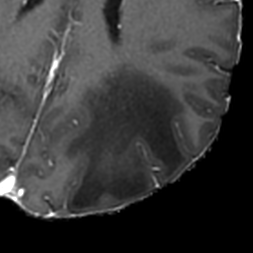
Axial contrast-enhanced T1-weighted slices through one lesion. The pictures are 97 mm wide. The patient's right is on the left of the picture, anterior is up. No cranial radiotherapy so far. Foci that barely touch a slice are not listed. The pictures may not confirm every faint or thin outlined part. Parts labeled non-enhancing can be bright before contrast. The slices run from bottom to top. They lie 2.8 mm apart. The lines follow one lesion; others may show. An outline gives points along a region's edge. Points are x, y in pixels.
Slice 1: the lesion has no outline here.
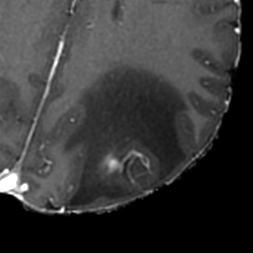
Slice 2: 7 × 6 mm, outline 106,156 114,156 120,164 119,168 108,169 103,164.
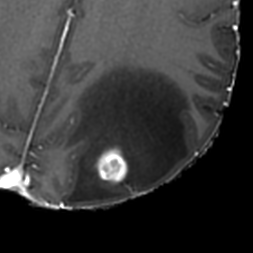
Slice 3: 15 × 13 mm, outline 109,147 119,147 127,158 129,174 120,184 104,182 94,168 98,156.
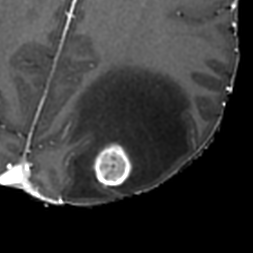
Slice 4: 18 × 15 mm, outline 110,143 119,143 131,161 127,183 116,187 99,184 92,168 94,157.
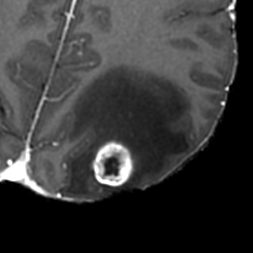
Slice 5: 18 × 17 mm, with a non-enhancing core, outline 107,140 127,147 134,160 134,173 119,188 98,183 91,171 94,153.
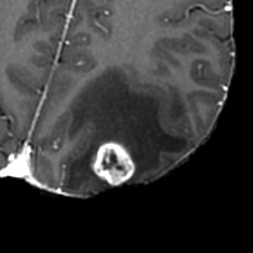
Slice 6: 18 × 17 mm, with a non-enhancing core, outline 107,140 121,143 135,160 135,176 125,185 109,186 89,169 94,153.
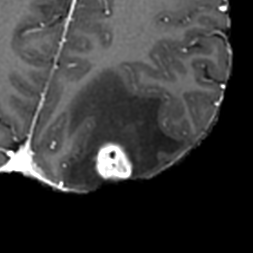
Slice 7: 16 × 14 mm, outline 106,142 117,142 128,153 131,179 100,179 93,157.
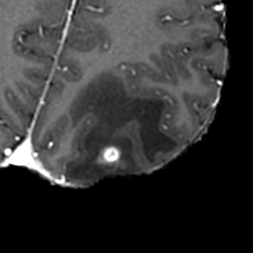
Slice 8: 10 × 9 mm, outline 106,147 118,147 121,150 123,164 121,167 100,165 98,161 100,152.
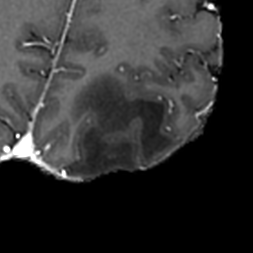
Slice 9: the lesion has no outline here.
Findings: The images show an enhancing metastasis in the left parieto-occipital region. Overall size: 18 × 17 mm axially, 20 mm craniocaudally; volume 2.9 mL. About 8% of the lesion does not enhance.